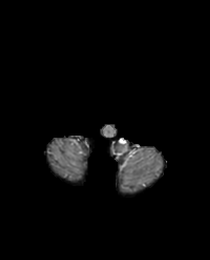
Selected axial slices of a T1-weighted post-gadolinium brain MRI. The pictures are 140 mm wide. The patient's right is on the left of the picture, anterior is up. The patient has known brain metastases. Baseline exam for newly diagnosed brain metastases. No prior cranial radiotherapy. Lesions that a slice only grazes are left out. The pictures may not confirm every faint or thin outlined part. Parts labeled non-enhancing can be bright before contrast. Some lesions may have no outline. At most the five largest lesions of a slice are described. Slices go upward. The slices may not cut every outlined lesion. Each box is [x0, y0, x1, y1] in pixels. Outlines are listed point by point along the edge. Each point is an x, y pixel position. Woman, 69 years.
Slice 1: Enhancing metastasis in the left medial cerebellum, 6 × 4 mm.
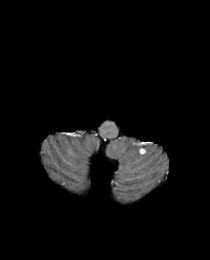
Slice 2: Enhancing metastasis in the left cerebellar hemisphere, 6 × 6 mm.
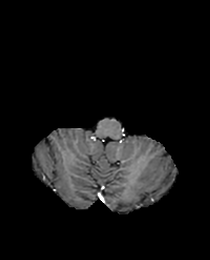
Slice 3: Lesion in the left posterior fossa, 2 mm, (127, 140).
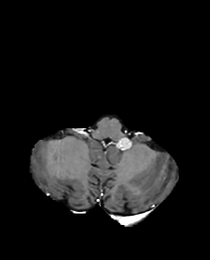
Slice 4: Plaque-like enhancing deposit over the right cerebellar hemisphere, 10 mm long and up to 4 mm thick; metastasis in the left posterior fossa, 12 × 9 mm.
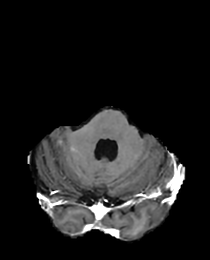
Slice 5: No metastasis recorded here.
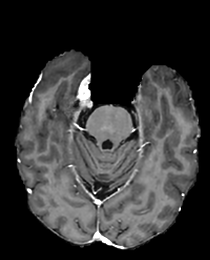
Slice 6: Thin, surface-based enhancing metastasis over the right temporal region, 23 × 12 mm.
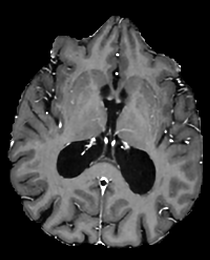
Slice 7: No metastasis recorded here.
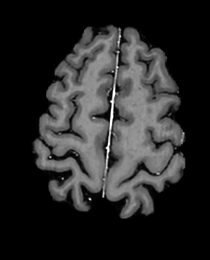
Slice 8: No metastasis recorded here.
- Number of metastases: five; total tumor volume 1.5 mL.
- The largest by volume lies over the right temporal region and measures 23 × 12 mm.
- Supratentorial: one; infratentorial: four.